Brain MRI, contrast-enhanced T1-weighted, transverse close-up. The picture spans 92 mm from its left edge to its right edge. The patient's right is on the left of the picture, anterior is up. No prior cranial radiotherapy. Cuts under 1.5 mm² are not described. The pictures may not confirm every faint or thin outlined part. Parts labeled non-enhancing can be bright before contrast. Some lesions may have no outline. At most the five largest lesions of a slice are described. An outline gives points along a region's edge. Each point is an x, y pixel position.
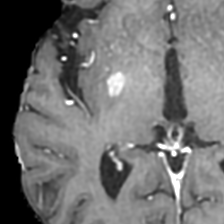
An enhancing lesion in the right deep gray matter measures 12 × 9 mm. In the picture: outline (117, 71) (126, 75) (126, 86) (123, 88) (121, 95) (109, 97) (105, 80) (109, 75).